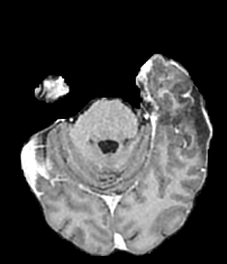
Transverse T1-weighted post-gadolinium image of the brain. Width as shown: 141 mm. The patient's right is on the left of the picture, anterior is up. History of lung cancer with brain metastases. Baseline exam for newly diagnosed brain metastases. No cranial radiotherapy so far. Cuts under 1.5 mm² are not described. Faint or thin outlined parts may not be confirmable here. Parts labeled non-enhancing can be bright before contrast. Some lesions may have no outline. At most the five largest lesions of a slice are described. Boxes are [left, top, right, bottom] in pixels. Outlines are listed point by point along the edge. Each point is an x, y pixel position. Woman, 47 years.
There is a surgical cavity in the left temporo-insular region, 28 × 9 mm on this slice. Position: outline 191,92 199,92 200,99 203,102 197,103 196,104 199,106 199,108 202,111 204,120 207,123 208,132 205,135 199,135 196,133 197,129 195,127 195,123 197,121 195,120 193,111 191,109 191,106 195,103 194,100 190,96. There is enhancing tissue at the cavity margin in the left temporal lobe, measuring 4 mm. In the picture: box [175, 128, 179, 134]. Enhancing tissue at the cavity margin, 10 × 7 mm, lies in the left temporal lobe. In the picture: outline 190,88 192,88 192,92 190,94 193,97 194,103 189,98 183,98 182,97 182,94 188,92 190,90. In the left temporal lobe there is enhancing tissue at the cavity margin, 6 × 2 mm. Position: outline 183,139 185,139 186,141 186,147 184,148 184,143 183,142.